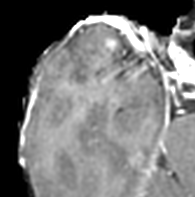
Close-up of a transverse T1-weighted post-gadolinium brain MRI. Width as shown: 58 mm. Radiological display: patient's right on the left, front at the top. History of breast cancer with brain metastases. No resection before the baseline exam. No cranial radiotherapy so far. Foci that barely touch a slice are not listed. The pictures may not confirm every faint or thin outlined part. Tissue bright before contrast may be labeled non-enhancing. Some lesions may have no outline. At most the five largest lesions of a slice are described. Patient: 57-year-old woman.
Findings: A metastasis, 4 mm, lies in the right temporal lobe.
Impression: Enhancing nodule in the right temporal lobe.